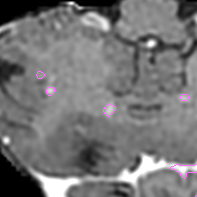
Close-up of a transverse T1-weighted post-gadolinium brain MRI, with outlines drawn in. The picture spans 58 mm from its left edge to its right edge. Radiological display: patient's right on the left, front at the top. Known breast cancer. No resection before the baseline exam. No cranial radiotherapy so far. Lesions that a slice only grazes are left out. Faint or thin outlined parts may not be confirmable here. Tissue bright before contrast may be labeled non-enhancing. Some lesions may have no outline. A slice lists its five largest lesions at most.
Magenta: tumor.
- An enhancing lesion in the right cerebellar hemisphere measures 8 × 2 mm in two parts.
- An enhancing lesion, 4 mm, lies in the right medial cerebellum.
- A plaque-like enhancing deposit over the left cerebral hemisphere measures 8 × 4 mm in the part shown.
- In the posterior fossa, near the midline there is an enhancing mass, 2 mm.